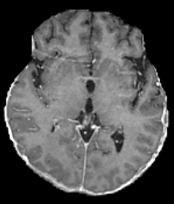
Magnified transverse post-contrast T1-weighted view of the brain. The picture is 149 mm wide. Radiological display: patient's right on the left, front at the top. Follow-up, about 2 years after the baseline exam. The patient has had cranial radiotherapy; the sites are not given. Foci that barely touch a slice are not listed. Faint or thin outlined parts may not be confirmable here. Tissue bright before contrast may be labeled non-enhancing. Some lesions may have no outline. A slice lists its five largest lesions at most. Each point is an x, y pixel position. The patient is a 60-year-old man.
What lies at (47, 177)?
On both sides of the midline there is a thin, surface-based enhancing metastasis, 144 mm from end to end in three parts.